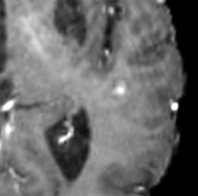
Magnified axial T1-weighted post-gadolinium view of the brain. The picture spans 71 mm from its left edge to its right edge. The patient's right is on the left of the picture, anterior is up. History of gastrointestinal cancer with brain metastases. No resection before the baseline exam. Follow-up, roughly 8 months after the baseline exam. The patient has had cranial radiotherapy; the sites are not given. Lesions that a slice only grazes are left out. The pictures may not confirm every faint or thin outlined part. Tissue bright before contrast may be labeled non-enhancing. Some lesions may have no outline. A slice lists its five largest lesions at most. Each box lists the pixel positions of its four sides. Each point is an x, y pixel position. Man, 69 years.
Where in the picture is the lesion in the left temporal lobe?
Box left=111, top=80, right=127, bottom=98.
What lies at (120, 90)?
In the left temporal lobe there is an enhancing lesion, 8 × 6 mm.
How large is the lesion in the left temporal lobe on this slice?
About 8 × 6 mm.